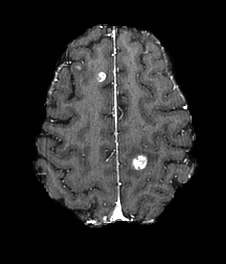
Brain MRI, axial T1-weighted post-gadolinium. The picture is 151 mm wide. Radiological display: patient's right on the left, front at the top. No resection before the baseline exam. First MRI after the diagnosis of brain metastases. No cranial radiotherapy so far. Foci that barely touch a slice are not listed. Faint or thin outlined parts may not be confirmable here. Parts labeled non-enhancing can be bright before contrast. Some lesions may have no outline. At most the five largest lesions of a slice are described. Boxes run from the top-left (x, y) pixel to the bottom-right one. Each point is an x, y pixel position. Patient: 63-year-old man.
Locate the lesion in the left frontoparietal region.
Box (131, 154) to (148, 171).
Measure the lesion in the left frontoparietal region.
About 13 × 11 mm.